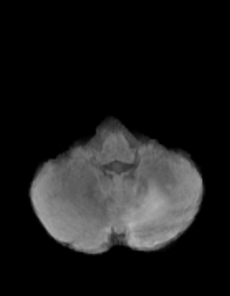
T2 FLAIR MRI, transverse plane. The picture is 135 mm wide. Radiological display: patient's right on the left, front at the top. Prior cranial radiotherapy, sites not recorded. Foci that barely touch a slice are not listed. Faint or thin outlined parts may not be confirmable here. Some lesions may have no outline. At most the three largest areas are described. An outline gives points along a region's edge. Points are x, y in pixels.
An area of bright signal 30 × 23 mm across, edema or treatment change, touches no outlined lesion on this slice. Extent of the bright signal: outline 149,181 171,202 168,214 140,226 128,224 121,218 124,211 143,196.